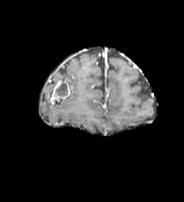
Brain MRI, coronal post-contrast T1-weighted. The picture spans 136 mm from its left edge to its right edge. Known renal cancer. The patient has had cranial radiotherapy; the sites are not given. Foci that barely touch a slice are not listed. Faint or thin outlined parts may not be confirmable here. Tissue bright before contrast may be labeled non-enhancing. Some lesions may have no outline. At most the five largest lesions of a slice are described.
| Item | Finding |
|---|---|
| Lesion 1 | enhancing lesion in the right frontal lobe, 21 × 17 mm, rim-enhancing |